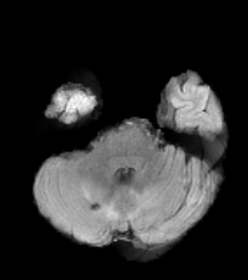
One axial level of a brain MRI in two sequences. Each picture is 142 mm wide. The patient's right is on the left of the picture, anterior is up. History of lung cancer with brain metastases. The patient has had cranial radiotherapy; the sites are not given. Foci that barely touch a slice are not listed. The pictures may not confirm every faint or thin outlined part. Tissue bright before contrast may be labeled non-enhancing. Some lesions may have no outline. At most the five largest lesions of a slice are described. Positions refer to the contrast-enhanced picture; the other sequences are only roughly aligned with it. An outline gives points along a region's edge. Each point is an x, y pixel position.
FLAIR image.
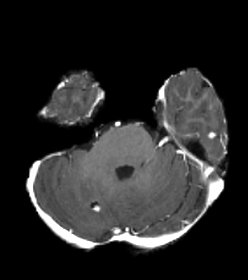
T1-weighted post-gadolinium image.
Findings: This slice shows two metastases. There is an enhancing lesion in the right cerebellar hemisphere, measuring 7 × 5 mm. T2/FLAIR-bright signal around it, in keeping with edema, spans 12 × 9 mm. Position: outline (95, 205) (100, 205) (102, 206) (102, 211) (100, 213) (95, 213) (94, 211) (91, 209) (91, 206) (94, 206). An enhancing metastasis in the left temporal lobe measures 6 × 5 mm. Location in the picture: outline (210, 130) (218, 133) (213, 141) (207, 138).
Impression: Multiple brain metastases.